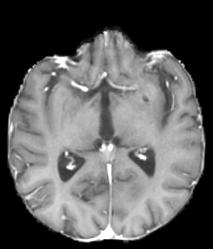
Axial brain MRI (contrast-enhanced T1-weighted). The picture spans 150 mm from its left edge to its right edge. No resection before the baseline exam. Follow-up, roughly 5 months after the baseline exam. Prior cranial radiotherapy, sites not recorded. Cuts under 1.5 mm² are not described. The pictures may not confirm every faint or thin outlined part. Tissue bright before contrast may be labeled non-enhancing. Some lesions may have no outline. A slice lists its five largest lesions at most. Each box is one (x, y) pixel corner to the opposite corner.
Findings: A metastasis, 4 mm, lies in the right parieto-occipital region. Location in the picture: box (62, 215) to (67, 221).
Impression: Enhancing nodule in the right parieto-occipital region.